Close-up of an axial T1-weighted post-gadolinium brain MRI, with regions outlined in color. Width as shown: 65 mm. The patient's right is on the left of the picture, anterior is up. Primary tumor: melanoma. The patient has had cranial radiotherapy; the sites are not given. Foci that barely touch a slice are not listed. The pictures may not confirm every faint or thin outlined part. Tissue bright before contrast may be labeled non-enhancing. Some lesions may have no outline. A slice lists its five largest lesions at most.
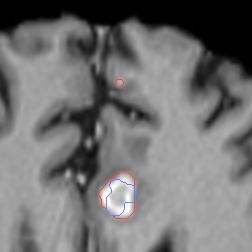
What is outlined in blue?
The part labeled non-enhancing, 10 × 8 mm.
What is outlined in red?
A metastasis in the left frontal lobe measures 12 × 10 mm. It has a part labeled non-enhancing. An enhancing lesion in the paramedian frontal region measures 2 mm.